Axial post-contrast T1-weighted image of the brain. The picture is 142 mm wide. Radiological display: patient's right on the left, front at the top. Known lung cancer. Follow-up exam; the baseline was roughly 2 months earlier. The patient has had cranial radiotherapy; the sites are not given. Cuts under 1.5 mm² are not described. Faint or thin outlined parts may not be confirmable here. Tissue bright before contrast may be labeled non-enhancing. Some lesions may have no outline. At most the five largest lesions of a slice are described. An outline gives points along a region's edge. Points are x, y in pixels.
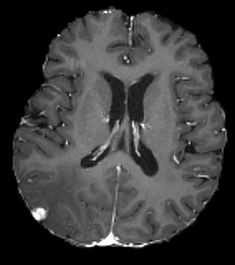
Findings: In the right parieto-occipital region there is an enhancing metastasis, 10 × 9 mm. Position: outline 37,206 42,206 46,210 46,218 42,221 37,221 31,213 31,210.
Impression: Metastasis in the right parieto-occipital region.